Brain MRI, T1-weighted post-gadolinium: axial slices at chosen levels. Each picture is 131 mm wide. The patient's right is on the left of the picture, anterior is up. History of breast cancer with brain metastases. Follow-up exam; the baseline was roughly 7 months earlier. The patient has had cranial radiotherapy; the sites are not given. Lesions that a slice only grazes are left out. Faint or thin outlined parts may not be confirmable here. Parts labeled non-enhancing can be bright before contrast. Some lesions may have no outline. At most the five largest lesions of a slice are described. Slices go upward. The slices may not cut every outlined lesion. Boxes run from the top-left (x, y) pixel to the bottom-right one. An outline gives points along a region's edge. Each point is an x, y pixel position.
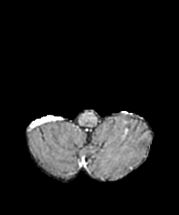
Slice 1: Metastasis in the left cerebellar hemisphere, 9 × 3 mm, (123, 136).
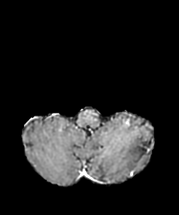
Slice 2: Enhancing metastasis in the left cerebellar hemisphere, 5 × 4 mm, (127, 122).
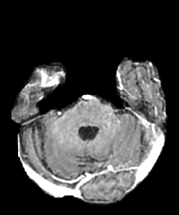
Slice 3: No metastasis recorded here.
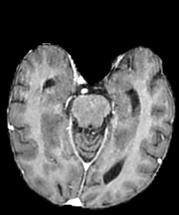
Slice 4: No lesion marked on this slice.
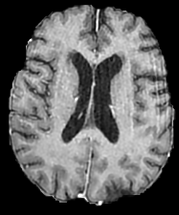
Slice 5: No lesion marked on this slice.
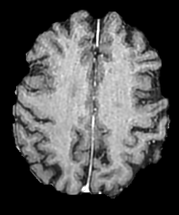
Slice 6: No metastasis is outlined at this level.
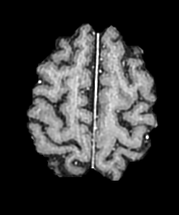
Slice 7: No metastasis is outlined at this level.
Number of metastases: two; total tumor volume 0.21 mL. The largest by volume, 9 × 3 mm, is in the left cerebellar hemisphere.